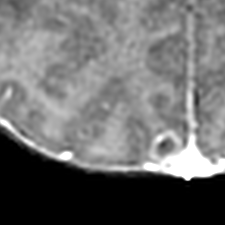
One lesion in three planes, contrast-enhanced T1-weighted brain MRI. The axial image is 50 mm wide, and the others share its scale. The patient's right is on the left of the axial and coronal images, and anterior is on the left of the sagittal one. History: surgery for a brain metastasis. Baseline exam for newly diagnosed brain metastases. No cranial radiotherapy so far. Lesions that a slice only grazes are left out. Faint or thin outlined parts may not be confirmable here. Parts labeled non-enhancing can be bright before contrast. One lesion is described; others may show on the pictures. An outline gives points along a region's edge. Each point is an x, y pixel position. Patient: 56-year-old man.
Axial: 8 × 7 mm, outline (166, 129) (184, 140) (184, 148) (173, 161) (155, 163) (148, 157) (152, 141).
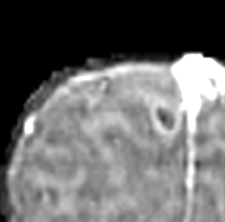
Coronal: 10 × 8 mm, outline (153, 99) (167, 99) (176, 111) (183, 113) (180, 132) (171, 140) (152, 126) (149, 103).
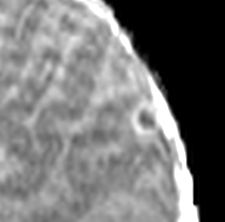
Sagittal: 10 × 8 mm, outline (141, 99) (148, 99) (149, 105) (162, 115) (161, 130) (152, 140) (137, 139) (130, 126) (130, 113).
There is a metastasis in the right parieto-occipital region. It measures 8 × 7 mm in the axial plane and 9 mm in total height, with a volume of 0.23 mL. The non-enhancing core makes up 20% of its volume.